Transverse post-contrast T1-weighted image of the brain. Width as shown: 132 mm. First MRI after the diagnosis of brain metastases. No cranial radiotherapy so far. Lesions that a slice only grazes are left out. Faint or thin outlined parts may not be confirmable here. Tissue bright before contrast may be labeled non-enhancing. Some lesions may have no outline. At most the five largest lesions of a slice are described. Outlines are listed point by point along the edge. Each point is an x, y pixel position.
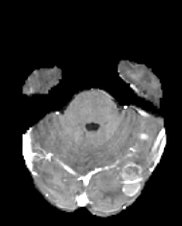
An enhancing lesion, 25 × 22 mm, lies near the tentorium on the left. It is partly non-enhancing. In the picture: outline 128,163 141,165 144,175 141,190 134,197 129,197 124,194 120,181 114,180 114,176 115,175 117,177 122,168.